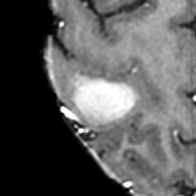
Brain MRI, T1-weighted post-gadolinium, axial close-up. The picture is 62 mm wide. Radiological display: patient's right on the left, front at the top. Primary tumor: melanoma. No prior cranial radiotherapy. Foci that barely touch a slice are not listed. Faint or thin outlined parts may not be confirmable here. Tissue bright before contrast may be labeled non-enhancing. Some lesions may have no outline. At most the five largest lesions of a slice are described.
- A metastatic lesion in the right frontoparietal region measures 25 × 18 mm. It has a part labeled non-enhancing.